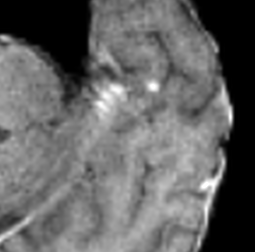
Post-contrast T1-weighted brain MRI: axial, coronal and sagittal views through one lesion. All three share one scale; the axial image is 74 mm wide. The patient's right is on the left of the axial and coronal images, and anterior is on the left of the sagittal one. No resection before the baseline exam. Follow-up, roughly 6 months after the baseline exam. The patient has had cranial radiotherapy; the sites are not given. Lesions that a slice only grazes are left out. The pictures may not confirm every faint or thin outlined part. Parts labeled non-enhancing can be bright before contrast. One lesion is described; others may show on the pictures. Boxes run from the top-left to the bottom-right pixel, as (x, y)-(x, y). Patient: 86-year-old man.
Axial: 5 × 5 mm, box (144, 79)-(159, 94).
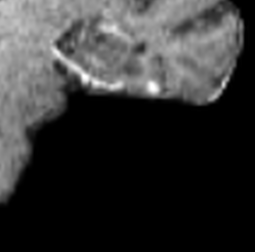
Coronal: 5 × 4 mm, box (144, 82)-(161, 96).
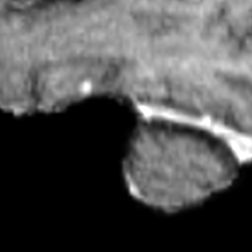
Sagittal: 5 × 5 mm, box (78, 82)-(94, 96).
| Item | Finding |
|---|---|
| Lesion | metastasis in the left temporal lobe |
| Size | 5 × 5 mm axial, 6 mm high, 0.04 mL |